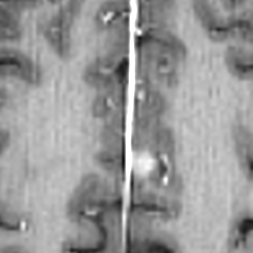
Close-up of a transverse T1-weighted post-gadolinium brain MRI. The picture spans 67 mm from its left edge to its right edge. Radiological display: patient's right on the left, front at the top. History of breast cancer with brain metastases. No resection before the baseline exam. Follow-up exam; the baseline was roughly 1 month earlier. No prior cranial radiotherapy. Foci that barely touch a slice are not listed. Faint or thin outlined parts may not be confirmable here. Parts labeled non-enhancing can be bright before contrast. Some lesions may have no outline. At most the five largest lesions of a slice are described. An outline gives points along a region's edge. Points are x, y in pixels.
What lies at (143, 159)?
A metastatic lesion, 11 × 10 mm, lies near the midline.
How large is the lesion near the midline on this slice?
About 11 × 10 mm.
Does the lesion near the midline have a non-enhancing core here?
No non-enhancing core is outlined in it.